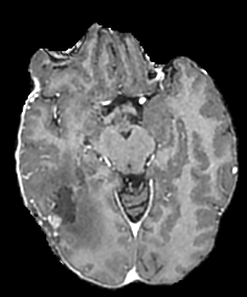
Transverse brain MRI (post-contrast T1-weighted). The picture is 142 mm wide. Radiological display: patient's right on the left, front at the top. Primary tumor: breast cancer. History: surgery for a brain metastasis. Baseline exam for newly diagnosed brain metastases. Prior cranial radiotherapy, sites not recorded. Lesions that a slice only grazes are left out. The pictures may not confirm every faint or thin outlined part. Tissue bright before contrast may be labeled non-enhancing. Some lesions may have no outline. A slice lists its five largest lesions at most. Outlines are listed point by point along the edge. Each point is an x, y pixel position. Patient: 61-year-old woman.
- There is a surgical cavity in the right temporal lobe, 27 × 19 mm on this slice. Position: outline 61,184 69,185 72,188 76,219 74,222 68,222 58,231 48,225 47,215 50,210 51,190.